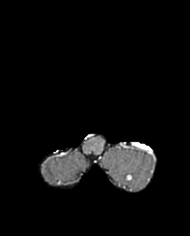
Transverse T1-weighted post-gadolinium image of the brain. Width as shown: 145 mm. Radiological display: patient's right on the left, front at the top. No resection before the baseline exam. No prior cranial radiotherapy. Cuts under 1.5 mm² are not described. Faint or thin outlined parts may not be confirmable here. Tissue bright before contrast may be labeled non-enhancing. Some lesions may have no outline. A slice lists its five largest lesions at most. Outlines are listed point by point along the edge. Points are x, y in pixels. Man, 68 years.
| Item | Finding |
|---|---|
| Lesion 1 | enhancing nodule in the left cerebellar hemisphere, 5 × 5 mm; outline 127,175 131,175 132,180 126,180 |